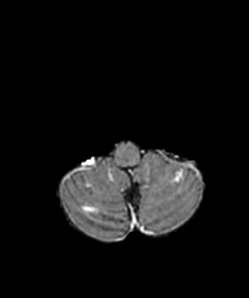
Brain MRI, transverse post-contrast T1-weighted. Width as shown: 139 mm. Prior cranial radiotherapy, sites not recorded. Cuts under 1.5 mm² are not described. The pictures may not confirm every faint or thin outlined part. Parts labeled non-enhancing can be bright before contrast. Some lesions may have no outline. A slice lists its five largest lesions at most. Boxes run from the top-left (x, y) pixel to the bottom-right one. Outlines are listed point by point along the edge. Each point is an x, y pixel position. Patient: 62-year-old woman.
Findings: Four metastases lie at this level. An enhancing lesion in the right cerebellar hemisphere measures 8 × 3 mm. Location in the picture: outline 84,207 95,207 98,209 98,212 89,212. An enhancing metastasis, 3 mm, lies in the right cerebellar hemisphere. Location in the picture: box (86, 183) to (91, 187). There is an enhancing lesion in the right medial cerebellum, measuring 4 mm. In the picture: box (109, 174) to (114, 181). An enhancing lesion in the left cerebellar hemisphere measures 9 × 6 mm. Location in the picture: outline 182,169 184,180 181,180 179,183 173,182 172,181 175,176 176,171 179,171.
Impression: Multiple brain metastases.